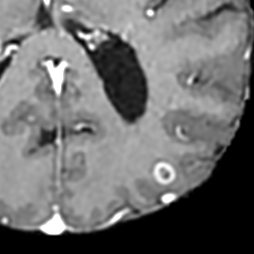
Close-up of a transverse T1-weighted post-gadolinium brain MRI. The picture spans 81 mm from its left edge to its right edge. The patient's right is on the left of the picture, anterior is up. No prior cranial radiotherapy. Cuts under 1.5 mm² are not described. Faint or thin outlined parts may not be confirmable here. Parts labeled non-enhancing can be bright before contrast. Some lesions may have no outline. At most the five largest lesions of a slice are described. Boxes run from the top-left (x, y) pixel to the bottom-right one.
- An enhancing metastasis, 9 × 8 mm, lies in the left parieto-occipital region. A non-enhancing core lies within it. In the picture: box (152, 161) to (176, 187).